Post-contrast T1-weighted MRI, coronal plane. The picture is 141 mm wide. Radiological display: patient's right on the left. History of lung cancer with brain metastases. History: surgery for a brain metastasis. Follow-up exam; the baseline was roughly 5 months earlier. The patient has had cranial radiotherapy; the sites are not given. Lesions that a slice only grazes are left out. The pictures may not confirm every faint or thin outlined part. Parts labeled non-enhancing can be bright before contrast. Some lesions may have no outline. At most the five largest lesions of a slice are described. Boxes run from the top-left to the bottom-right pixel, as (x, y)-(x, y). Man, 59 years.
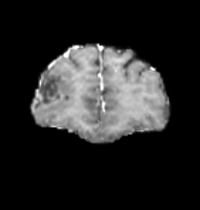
{"cavity": "in the right frontal lobe, 23 × 16 mm; box (40, 75)-(61, 107)", "lesion 1": "enhancing tissue at the cavity margin in the right frontal lobe, 4 mm, faint; box (54, 101)-(60, 104)"}